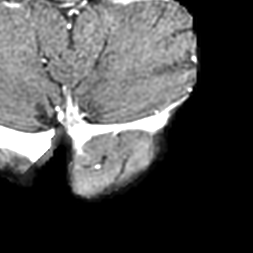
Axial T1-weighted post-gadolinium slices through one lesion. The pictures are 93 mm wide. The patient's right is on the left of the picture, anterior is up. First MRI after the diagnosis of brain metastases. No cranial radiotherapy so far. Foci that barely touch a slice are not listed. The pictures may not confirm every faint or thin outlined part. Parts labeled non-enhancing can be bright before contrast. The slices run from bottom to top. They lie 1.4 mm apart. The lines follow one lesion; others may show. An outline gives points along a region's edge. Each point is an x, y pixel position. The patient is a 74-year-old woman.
Slice 1: the lesion has no outline here.
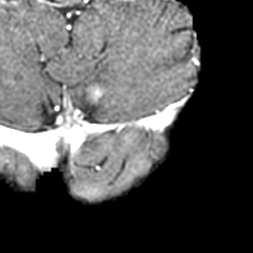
Slice 2: 8 × 7 mm, outline (93, 84) (99, 84) (105, 88) (103, 98) (98, 103) (90, 103) (85, 97) (86, 89).
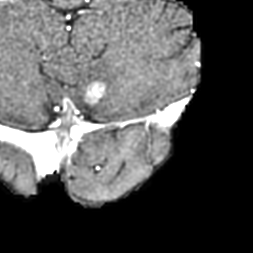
Slice 3: 10 × 8 mm, outline (91, 82) (103, 82) (107, 87) (106, 96) (91, 107) (85, 101) (85, 88).
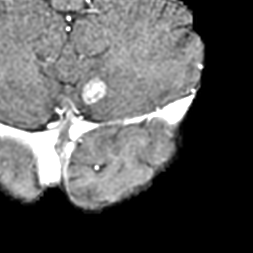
Slice 4: 12 × 9 mm, outline (94, 76) (106, 83) (107, 94) (100, 102) (86, 105) (82, 101) (82, 86).
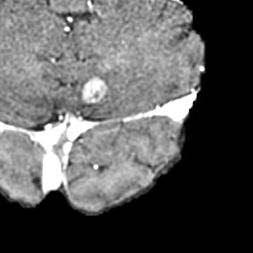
Slice 5: 11 × 9 mm, outline (92, 76) (99, 76) (106, 83) (107, 92) (100, 103) (84, 103) (80, 99) (82, 86).
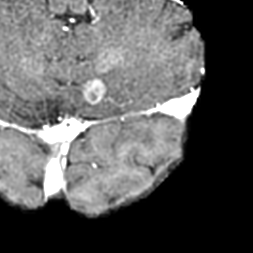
Slice 6: 11 × 9 mm, outline (92, 78) (101, 78) (107, 87) (103, 102) (95, 105) (82, 99) (82, 86).
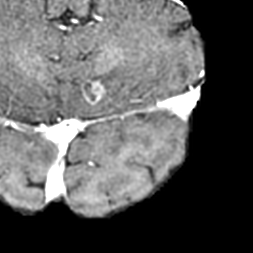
Slice 7: 11 × 9 mm, with a non-enhancing core, outline (86, 78) (94, 82) (101, 82) (107, 91) (107, 96) (94, 105) (86, 103) (85, 98) (80, 93) (80, 84).
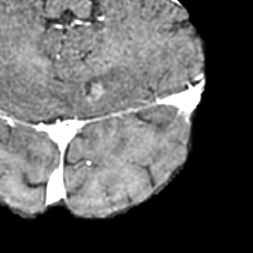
Slice 8: 10 × 9 mm, with a non-enhancing core, outline (100, 81) (107, 92) (100, 100) (88, 103) (82, 95) (80, 82) (97, 83).
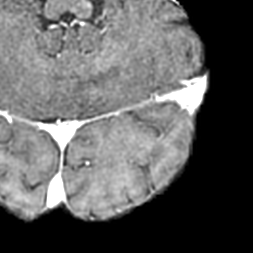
Slice 9: 8 × 7 mm, faint, outline (90, 82) (101, 85) (101, 95) (95, 101) (84, 97) (84, 90).
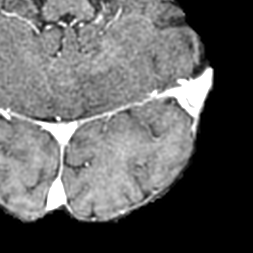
Slice 10: the lesion has no outline here.
The images show an enhancing nodule in the left cerebellar hemisphere. It measures 12 × 9 mm in the axial plane and 12 mm in total height, with a volume of 0.61 mL. About 9% of the lesion does not enhance.